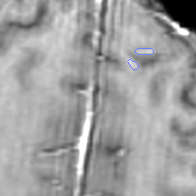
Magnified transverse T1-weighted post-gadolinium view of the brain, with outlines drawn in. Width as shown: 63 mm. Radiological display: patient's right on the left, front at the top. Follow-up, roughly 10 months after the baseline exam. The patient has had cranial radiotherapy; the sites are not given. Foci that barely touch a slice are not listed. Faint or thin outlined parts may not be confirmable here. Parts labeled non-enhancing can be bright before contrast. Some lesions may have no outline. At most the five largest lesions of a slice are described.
Blue: tumor.
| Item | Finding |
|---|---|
| Lesion 1 | poorly enhancing lesion in the left frontal lobe, 4 mm |
| Lesion 2 | poorly enhancing lesion in the left frontal lobe, 6 × 2 mm |